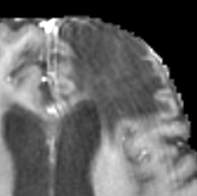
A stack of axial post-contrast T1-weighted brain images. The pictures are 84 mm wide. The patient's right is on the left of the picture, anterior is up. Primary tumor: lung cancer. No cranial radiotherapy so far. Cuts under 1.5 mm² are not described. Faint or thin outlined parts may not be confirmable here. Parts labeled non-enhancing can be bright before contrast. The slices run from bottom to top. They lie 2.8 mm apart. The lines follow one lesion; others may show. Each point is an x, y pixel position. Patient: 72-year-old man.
Slice 1: the lesion has no outline here.
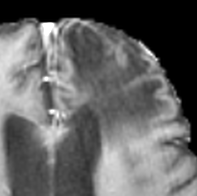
Slice 2: 11 mm long and up to 2 mm thick, (142, 46).
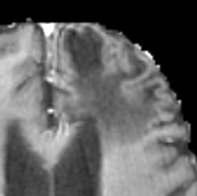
Slice 3: 10 mm from end to end in two parts, parts at (138, 46) and (146, 53).
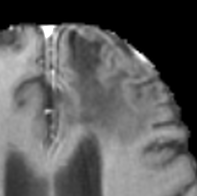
Slice 4: 10 × 3 mm, (142, 57).
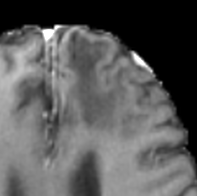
Slice 5: 13 mm long and up to 3 mm thick, (134, 57).
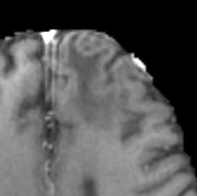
Slice 6: 10 × 4 mm, (135, 60).
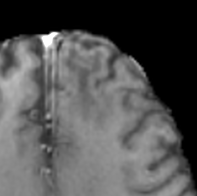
Slice 7: 9 mm from end to end in three parts, faint, parts at (132, 58) and (137, 63) and (142, 68).
The images show a plaque-like enhancing deposit over the left frontal region. It extends over 13 mm in the axial plane and 16 mm in height; volume 0.27 mL.